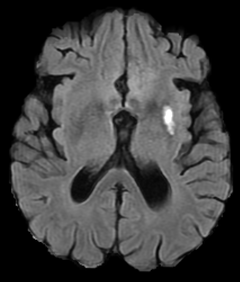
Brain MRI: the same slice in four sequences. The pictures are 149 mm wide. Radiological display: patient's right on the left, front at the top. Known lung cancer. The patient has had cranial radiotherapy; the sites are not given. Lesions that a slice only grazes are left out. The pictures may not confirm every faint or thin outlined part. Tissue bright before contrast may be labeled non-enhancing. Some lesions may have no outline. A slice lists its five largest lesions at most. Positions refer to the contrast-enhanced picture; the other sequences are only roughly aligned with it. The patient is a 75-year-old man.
FLAIR image.
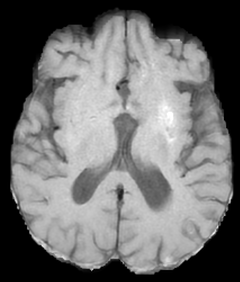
Unenhanced T1-weighted image.
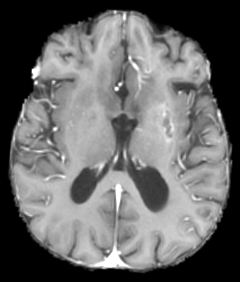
Contrast-enhanced T1-weighted image.
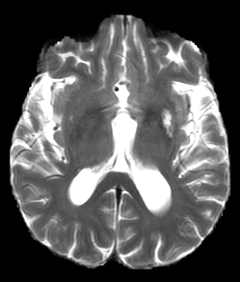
T2-weighted image.
A metastatic lesion, 24 × 9 mm, lies in the left deep gray matter. It has a part labeled non-enhancing. Edema of 6 × 4 mm is outlined next to it on this slice.